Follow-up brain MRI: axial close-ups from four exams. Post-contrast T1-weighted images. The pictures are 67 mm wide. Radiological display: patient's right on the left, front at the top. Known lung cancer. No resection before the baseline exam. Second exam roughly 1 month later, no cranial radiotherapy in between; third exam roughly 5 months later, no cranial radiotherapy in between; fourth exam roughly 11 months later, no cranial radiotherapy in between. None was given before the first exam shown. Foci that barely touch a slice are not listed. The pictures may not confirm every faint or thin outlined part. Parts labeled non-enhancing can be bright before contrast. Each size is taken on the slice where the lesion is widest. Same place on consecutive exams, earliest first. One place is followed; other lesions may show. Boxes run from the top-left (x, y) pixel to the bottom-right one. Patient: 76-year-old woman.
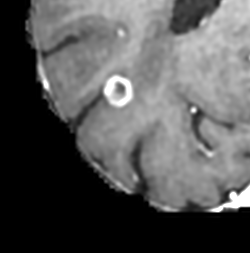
First exam: no lesion outlined at this place.
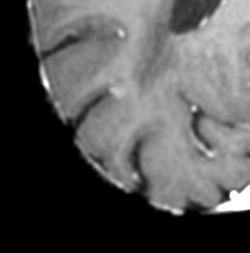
Second exam: no lesion outlined at this place.
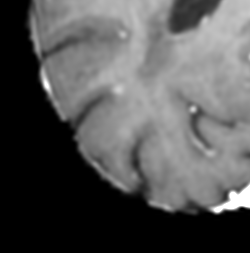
Third exam: no lesion outlined at this place.
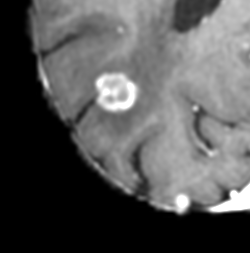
Fourth exam: 5 mm, 0.05 mL, box (175, 193) to (191, 209).
- The images follow a metastasis in the right occipital lobe.
- On the second exam, it has no outline yet.
- On the third exam, it has no outline yet.
- On the fourth exam, it was not there before and measures 5 mm.